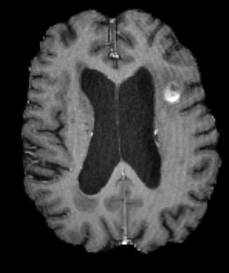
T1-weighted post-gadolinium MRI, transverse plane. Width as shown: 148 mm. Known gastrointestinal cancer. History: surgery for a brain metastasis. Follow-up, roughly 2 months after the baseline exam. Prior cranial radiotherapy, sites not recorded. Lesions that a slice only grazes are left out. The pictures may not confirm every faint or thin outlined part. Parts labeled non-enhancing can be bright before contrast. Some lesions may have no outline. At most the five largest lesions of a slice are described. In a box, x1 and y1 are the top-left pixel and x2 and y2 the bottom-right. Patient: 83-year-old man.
Findings: Postoperative cavity in the right parietal lobe, 13 × 9 mm. Position: box x1=43 y1=196 x2=62 y2=211. In the left frontal lobe there is a metastatic lesion, 15 × 12 mm. A non-enhancing core lies within it. Position: box x1=164 y1=81 x2=181 y2=103.
Impression: Enhancing lesion in the left frontal lobe.